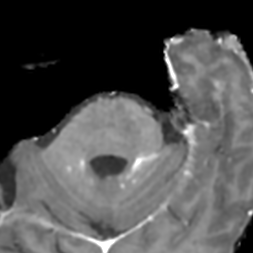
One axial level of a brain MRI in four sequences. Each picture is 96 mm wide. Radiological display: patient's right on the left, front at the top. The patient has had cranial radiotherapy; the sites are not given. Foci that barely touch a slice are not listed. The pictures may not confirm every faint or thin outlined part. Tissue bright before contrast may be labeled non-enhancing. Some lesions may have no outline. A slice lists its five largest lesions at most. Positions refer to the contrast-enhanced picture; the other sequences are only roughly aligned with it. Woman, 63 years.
Contrast-enhanced T1-weighted image.
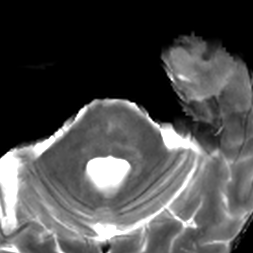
T2-weighted image.
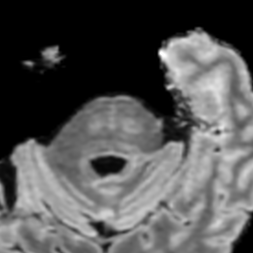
T2 FLAIR image.
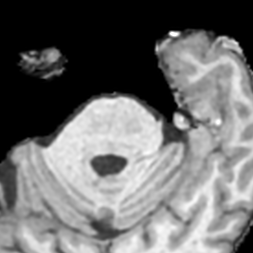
Unenhanced T1-weighted image.
An enhancing lesion, 8 × 4 mm in two parts, lies in the right cerebellar hemisphere. There is a metastatic lesion in the left cerebellar hemisphere, measuring 2 mm. A metastasis in the left posterior fossa measures 14 × 6 mm in two parts.